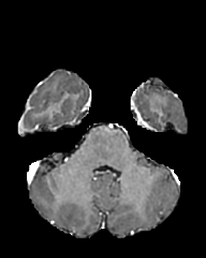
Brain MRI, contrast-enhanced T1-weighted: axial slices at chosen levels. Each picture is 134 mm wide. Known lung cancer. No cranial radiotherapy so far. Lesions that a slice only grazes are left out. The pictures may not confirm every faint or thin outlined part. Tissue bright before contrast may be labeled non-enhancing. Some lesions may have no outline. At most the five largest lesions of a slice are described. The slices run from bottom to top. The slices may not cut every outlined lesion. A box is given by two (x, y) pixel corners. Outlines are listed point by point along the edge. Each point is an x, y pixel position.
Slice 1: No lesion marked on this slice.
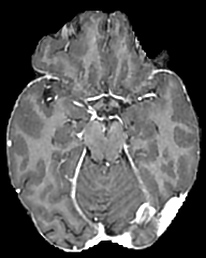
Slice 2: No metastasis recorded here.
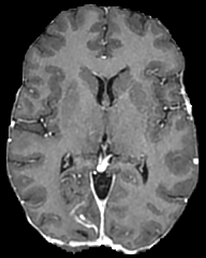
Slice 3: Enhancement along the surgical cavity in the right parieto-occipital region, 31 × 16 mm in two parts, parts at outline (83, 201) (85, 201) (85, 205) (82, 206) (75, 213) (75, 214) (77, 216) (84, 215) (88, 222) (94, 227) (98, 228) (97, 240) (95, 238) (97, 234) (92, 228) (86, 228) (79, 223) (75, 222) (74, 218) (71, 216) (71, 211) (73, 207) and box (85, 193)-(89, 198); surgical cavity in the right parieto-occipital region, 30 × 17 mm; outline (89, 194) (93, 195) (94, 199) (97, 200) (99, 206) (97, 209) (102, 216) (100, 221) (102, 225) (102, 237) (100, 239) (97, 238) (98, 230) (87, 222) (86, 218) (83, 215) (75, 216) (76, 210) (85, 203).
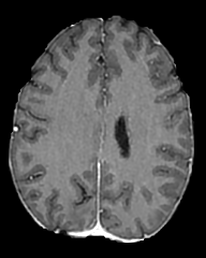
Slice 4: No lesion marked on this slice.
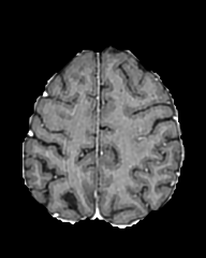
Slice 5: No metastasis recorded here.
- Surgical cavity in the right parieto-occipital region, 31 × 17 mm, with 1.9 mL of enhancing tissue at its margin.